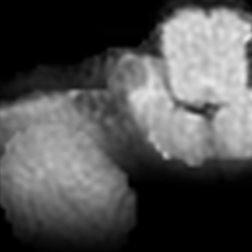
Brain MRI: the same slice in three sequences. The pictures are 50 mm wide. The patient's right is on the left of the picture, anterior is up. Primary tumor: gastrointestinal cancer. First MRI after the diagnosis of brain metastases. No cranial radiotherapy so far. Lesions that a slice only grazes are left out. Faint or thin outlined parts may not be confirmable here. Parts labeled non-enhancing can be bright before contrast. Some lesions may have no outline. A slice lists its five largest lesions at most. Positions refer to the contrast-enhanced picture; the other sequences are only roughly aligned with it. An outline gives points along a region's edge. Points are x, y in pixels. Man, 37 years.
T2 FLAIR image.
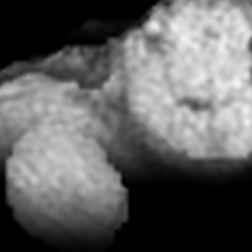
Unenhanced T1-weighted image.
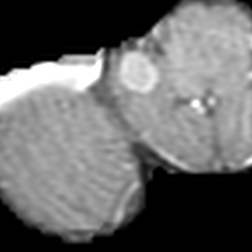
T1-weighted post-gadolinium image.
An enhancing lesion, 10 × 8 mm, lies in the right cerebellar hemisphere. In the picture: outline 126,51 140,51 159,66 160,80 153,92 133,93 121,84 117,68.